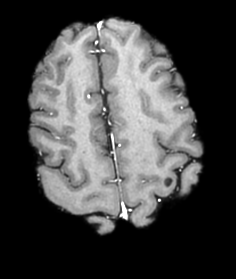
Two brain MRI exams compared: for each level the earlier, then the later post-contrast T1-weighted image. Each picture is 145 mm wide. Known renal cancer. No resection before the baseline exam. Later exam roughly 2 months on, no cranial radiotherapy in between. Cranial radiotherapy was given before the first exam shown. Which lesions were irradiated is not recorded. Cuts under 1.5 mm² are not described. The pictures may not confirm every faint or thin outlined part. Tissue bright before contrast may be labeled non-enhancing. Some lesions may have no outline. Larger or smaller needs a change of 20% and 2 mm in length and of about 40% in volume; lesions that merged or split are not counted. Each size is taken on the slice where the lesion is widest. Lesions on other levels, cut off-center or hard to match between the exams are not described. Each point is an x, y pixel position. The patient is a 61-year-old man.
Level 1, earlier: no lesion outlined.
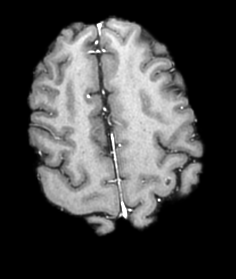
Level 1, later: the enhancing tissue at the cavity margin in the left frontoparietal region is visible now (8 mm) and was not on the earlier exam, parts at (164, 184) and (169, 178).
- Outlined metastases on the whole exam apart from tissue at the site of surgery: none earlier, none now.
- Their volume is 0 mL, previously 0 mL.
- Among the lesions described: one newly visible.